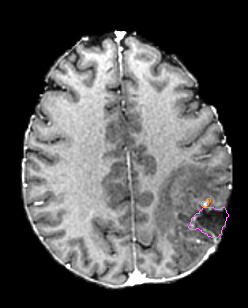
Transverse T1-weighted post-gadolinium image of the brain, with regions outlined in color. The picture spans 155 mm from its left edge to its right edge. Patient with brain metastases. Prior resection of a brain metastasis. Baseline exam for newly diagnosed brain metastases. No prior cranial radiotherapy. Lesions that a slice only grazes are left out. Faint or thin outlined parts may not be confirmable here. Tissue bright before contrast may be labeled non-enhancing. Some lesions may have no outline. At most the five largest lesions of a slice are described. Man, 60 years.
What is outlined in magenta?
There is a surgical cavity in the left parietal lobe, 26 × 20 mm on this slice.
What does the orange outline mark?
Enhancement along the surgical cavity, 6 × 4 mm, lies in the left parietal lobe.